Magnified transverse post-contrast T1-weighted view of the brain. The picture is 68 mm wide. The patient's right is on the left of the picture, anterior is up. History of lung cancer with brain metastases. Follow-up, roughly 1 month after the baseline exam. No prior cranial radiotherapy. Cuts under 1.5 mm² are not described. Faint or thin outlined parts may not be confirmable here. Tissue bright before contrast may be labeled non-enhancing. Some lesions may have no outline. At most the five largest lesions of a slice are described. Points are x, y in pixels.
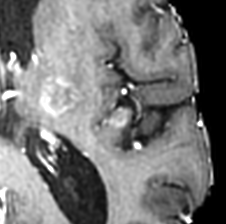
Findings: There is a metastasis in the left subinsular region, measuring 13 × 12 mm. A non-enhancing core lies within it. Location in the picture: (58, 95). An enhancing nodule in the left cerebral hemisphere measures 8 × 6 mm. Location in the picture: (118, 120).
Impression: Multiple brain metastases.